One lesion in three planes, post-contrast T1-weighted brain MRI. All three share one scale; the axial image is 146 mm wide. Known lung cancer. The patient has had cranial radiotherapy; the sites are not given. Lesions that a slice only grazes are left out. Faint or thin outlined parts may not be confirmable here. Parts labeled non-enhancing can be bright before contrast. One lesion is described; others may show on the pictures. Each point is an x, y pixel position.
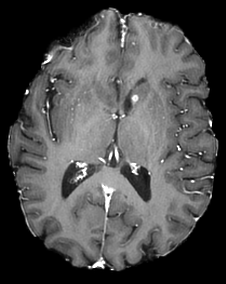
Axial: 7 × 6 mm, (135, 98).
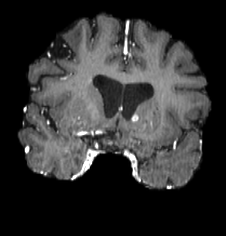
Coronal: 7 × 6 mm, (135, 117).
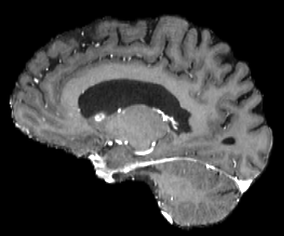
Sagittal: 8 × 7 mm, (99, 117).
The images show an enhancing nodule in the left deep gray matter. It measures 7 × 6 mm in the axial plane and 7 mm in total height, with a volume of 0.11 mL.